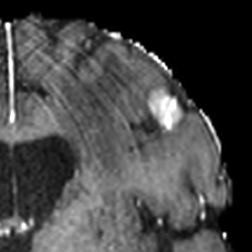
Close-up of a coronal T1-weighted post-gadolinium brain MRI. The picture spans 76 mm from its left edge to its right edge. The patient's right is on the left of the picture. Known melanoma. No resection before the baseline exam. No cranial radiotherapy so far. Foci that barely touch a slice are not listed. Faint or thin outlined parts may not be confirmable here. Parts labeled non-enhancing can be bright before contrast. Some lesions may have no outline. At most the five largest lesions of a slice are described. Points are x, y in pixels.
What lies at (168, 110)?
There is a sheet-like enhancing lesion over the left frontal region, measuring 39 mm from end to end in five parts.